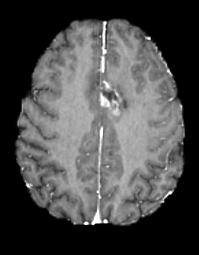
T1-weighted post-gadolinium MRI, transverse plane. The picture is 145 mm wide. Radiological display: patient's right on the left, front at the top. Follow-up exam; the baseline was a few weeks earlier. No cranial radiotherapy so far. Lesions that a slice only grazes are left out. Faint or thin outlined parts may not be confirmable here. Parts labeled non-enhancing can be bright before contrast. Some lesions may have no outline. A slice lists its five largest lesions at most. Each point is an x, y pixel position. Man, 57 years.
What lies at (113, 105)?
In the left cerebral hemisphere there is enhancing tissue at the cavity margin, 28 × 17 mm.
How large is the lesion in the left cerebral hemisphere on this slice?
About 28 × 17 mm.
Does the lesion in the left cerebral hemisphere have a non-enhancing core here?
No non-enhancing core is outlined in it.